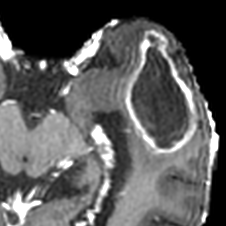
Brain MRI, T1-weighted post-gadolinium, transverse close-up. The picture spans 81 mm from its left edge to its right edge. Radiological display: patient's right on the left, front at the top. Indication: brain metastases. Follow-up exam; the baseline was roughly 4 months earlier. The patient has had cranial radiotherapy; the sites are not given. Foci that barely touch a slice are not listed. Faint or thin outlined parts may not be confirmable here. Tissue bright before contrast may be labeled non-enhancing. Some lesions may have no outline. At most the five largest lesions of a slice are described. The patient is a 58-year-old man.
Findings: Enhancing tissue at the cavity margin in the left temporal lobe measures 46 × 25 mm. It is ring-enhancing.
Impression: Enhancing tissue at the cavity margin in the left temporal lobe.